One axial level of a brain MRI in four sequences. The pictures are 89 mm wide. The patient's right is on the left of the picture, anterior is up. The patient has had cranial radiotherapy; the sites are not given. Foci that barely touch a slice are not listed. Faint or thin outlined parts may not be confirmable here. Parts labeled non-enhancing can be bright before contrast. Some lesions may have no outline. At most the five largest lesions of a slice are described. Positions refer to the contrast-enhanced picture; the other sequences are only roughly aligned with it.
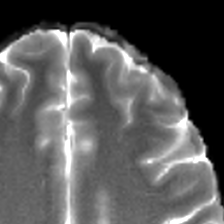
T2-weighted image.
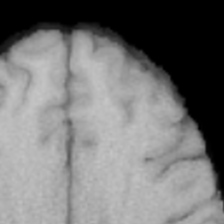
Unenhanced T1-weighted image.
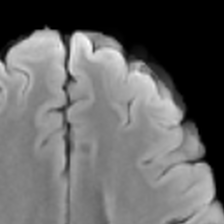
T2 FLAIR image.
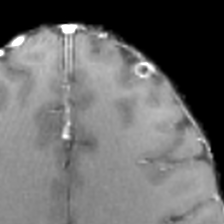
T1-weighted post-gadolinium image.
{"lesion 1": "enhancing nodule in the left frontal lobe, 9 × 8 mm, non-enhancing center"}